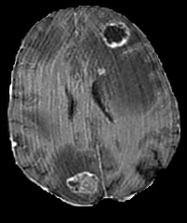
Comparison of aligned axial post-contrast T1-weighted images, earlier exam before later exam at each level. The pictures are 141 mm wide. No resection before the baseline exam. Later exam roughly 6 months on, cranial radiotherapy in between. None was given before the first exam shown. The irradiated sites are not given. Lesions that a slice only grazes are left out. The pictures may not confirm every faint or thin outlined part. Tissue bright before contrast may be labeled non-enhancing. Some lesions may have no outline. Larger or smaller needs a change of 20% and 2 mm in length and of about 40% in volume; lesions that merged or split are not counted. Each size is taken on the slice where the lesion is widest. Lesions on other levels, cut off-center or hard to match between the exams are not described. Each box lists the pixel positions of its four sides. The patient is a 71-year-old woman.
Level 1, earlier: lesion in the right parieto-occipital region, 26 mm.
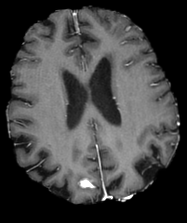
Level 1, later: the lesion in the right parieto-occipital region has shrunk from 26 to 15 mm (volume 4.2 to 0.43 mL).
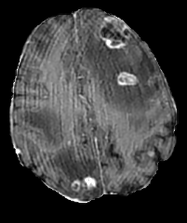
Level 2, earlier: lesion in the left frontal lobe, 28 mm, box left=97, top=16, right=132, bottom=49; lesion in the left frontal lobe, 17 mm, box left=116, top=72, right=139, bottom=86.
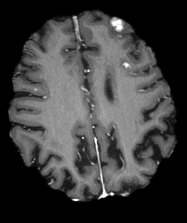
Level 2, later: the lesion in the left frontal lobe has shrunk from 28 to 12 mm, box left=110, top=20, right=124, bottom=33; the lesion in the left frontal lobe has shrunk from 17 to 9 mm (volume 1.2 to 0.09 mL), box left=122, top=62, right=131, bottom=69.
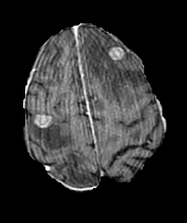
Level 3, earlier: lesion in the right frontal lobe, 17 mm; lesion in the left frontal lobe, 13 mm.
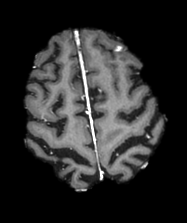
Level 3, later: the lesion in the right frontal lobe decreased from 17 to 7 mm; the lesion in the left frontal lobe decreased from 13 to 8 mm (volume 1.0 to 0.11 mL).
Among the lesions described: five smaller.